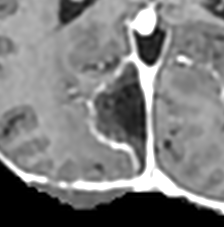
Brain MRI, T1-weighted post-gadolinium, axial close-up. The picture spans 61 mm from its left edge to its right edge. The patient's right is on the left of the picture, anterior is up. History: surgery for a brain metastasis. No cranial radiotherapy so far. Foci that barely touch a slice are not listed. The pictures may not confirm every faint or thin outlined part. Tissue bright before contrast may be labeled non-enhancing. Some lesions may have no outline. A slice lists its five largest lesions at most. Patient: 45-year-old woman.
Postoperative cavity in the right parieto-occipital region, 28 × 14 mm. Enhancement along the surgical cavity in the right parieto-occipital region measures 31 × 14 mm in three parts.